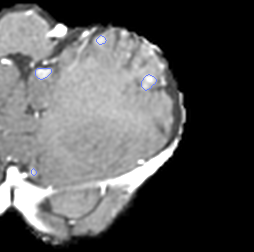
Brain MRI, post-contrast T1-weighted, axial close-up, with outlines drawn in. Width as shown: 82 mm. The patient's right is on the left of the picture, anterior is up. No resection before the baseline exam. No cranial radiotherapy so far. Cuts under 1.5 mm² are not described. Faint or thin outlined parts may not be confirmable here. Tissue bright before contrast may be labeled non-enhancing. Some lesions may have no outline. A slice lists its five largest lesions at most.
Blue: tumor.
{"lesion 1": "enhancing lesion in the cerebellum near the midline, 2 mm", "lesion 2": "metastasis in the left posterior fossa, 5 × 4 mm", "lesion 3": "enhancing lesion in the left cerebellar hemisphere, 3 mm", "lesion 4": "enhancing metastasis in the left cerebellar hemisphere, 5 × 4 mm"}